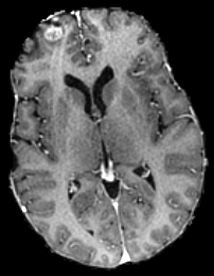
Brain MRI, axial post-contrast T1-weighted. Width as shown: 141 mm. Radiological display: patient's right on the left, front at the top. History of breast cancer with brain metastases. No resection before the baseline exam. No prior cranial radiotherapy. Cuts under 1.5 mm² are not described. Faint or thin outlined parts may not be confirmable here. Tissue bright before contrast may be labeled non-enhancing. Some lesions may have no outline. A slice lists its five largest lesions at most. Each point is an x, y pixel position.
- An enhancing mass, 22 × 17 mm in two parts, lies in the right frontal lobe. Position: parts at (51, 16) and (53, 32).